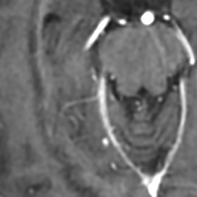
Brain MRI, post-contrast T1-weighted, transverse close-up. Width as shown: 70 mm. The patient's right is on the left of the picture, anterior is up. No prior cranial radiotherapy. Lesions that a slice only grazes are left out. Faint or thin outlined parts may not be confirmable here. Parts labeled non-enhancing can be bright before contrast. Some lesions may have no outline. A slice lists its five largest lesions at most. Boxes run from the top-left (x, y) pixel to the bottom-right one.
Findings: An enhancing lesion, 4 mm, lies near the tentorium on the right. Location in the picture: box (102, 138) to (109, 148).
Impression: Enhancing nodule near the tentorium on the right.